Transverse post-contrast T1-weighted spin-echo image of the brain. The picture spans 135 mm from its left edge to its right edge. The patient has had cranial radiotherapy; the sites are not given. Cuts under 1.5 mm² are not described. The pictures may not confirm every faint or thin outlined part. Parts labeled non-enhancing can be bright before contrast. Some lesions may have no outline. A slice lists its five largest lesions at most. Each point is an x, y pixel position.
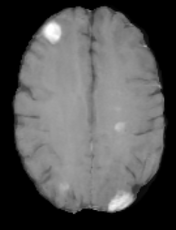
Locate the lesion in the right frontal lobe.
(52, 34).
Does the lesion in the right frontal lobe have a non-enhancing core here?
No non-enhancing core is outlined in it.